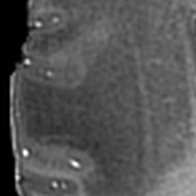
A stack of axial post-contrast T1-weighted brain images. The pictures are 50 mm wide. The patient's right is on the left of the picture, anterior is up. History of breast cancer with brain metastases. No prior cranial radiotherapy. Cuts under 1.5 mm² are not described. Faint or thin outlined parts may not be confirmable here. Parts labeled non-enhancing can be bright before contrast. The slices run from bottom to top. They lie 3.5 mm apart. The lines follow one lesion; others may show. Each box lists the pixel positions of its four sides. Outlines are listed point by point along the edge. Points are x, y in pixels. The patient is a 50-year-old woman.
Slice 1: the lesion has no outline here.
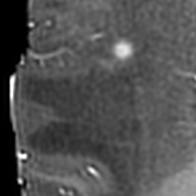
Slice 2: 6 × 5 mm, outline (122, 40) (132, 43) (133, 52) (121, 63) (113, 52) (113, 44).
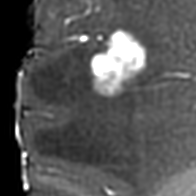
Slice 3: 19 × 15 mm, outline (114, 28) (126, 28) (143, 43) (150, 65) (118, 98) (101, 98) (90, 86) (88, 57) (102, 51).
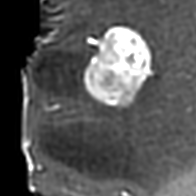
Slice 4: 22 × 17 mm, outline (112, 25) (137, 28) (153, 51) (150, 82) (123, 109) (97, 103) (82, 87) (96, 38).
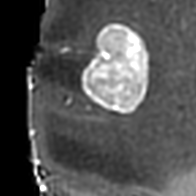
Slice 5: 24 × 19 mm, outline (108, 22) (137, 29) (149, 50) (149, 95) (129, 116) (102, 110) (83, 90) (83, 69).
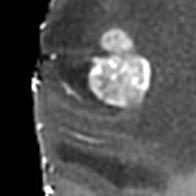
Slice 6: 22 × 18 mm, outline (112, 25) (126, 28) (153, 65) (150, 93) (128, 112) (98, 103) (85, 85) (89, 66) (106, 54) (96, 38).
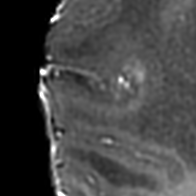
Slice 7: 4 mm, box left=130, top=70, right=143, bottom=84.
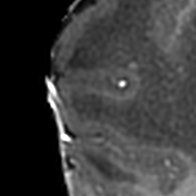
Slice 8: the lesion has no outline here.
Findings: The images show an enhancing mass in the right frontal lobe. Overall size: 24 × 19 mm axially, 20 mm craniocaudally; volume 3.8 mL.